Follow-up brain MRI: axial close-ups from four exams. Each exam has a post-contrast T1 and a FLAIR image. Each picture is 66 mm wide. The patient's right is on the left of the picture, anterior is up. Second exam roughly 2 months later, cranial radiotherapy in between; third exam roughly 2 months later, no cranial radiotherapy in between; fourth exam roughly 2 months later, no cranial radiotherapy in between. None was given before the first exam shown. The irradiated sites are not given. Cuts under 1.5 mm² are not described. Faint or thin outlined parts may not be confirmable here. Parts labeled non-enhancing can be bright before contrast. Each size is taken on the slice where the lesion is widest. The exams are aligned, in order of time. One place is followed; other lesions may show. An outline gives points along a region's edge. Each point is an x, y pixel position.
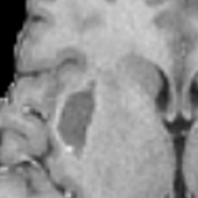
First exam: 28 × 14 mm, 4.8 mL, faint, outline 84,84 98,90 100,107 98,119 92,128 90,146 74,157 65,155 56,142 56,105 59,94.
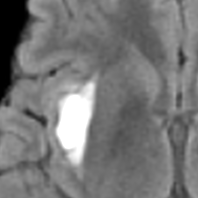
First exam, FLAIR: edema 8 × 6 mm at this level, 3.2 mL in all.
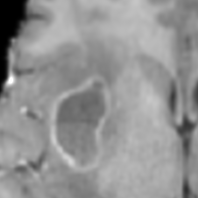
Second exam: 35 × 21 mm, 9.9 mL, faint, outline 89,77 104,77 111,91 109,154 103,167 76,174 52,146 52,107 61,92.
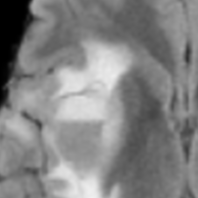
Second exam, FLAIR: edema 56 × 45 mm at this level, 59 mL in all.
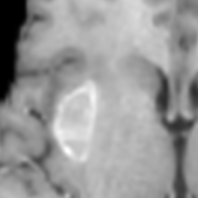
Third exam: 29 × 16 mm, 5.0 mL, outline 90,81 102,92 103,108 90,160 77,166 56,143 54,120 63,96.
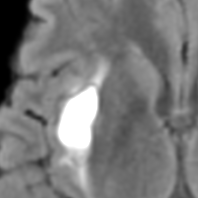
Third exam, FLAIR: edema 17 × 9 mm at this level, 12 mL in all.
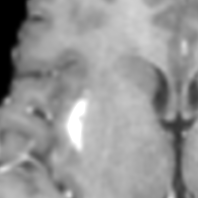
Fourth exam: 22 × 7 mm, 1.2 mL, outline 84,90 90,91 90,116 84,125 84,151 78,153 69,148 67,119 71,105 83,96.
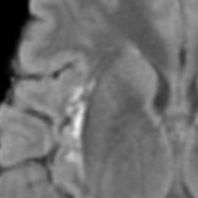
Fourth exam, FLAIR: edema 17 × 6 mm at this level, 4.3 mL in all.
Findings: A lesion in the right cerebral hemisphere is followed. On the second exam, it has grown from 28 to 35 mm (volume 4.8 to 9.9 mL). On the third exam, it measures 29 mm, previously 35 mm (volume 9.9 to 5.0 mL). On the fourth exam, it decreased from 29 to 22 mm (volume 5.0 to 1.2 mL).
Impression: Smaller lesion in the right cerebral hemisphere.